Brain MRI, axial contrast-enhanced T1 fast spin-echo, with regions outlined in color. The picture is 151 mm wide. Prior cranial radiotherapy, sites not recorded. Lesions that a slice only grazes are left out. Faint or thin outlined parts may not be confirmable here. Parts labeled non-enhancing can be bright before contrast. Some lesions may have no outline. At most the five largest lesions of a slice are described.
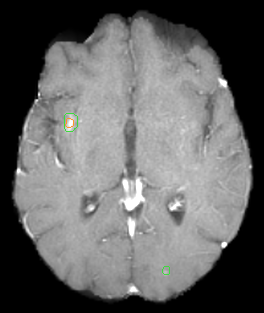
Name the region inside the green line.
In the right subinsular region there is a metastasis, 10 × 9 mm. It has a part labeled non-enhancing. A lesion in the left parieto-occipital region measures 5 mm. Its enhancement is faint at this level.
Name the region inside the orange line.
The part labeled non-enhancing, 5 × 5 mm.